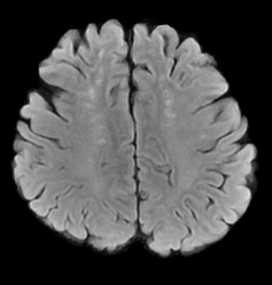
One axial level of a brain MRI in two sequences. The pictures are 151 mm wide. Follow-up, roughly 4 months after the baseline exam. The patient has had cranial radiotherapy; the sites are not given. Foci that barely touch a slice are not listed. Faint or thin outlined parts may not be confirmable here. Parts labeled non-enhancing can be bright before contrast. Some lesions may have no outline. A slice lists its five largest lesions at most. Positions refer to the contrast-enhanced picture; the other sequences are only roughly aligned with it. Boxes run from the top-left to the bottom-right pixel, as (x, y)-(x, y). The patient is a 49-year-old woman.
FLAIR image.
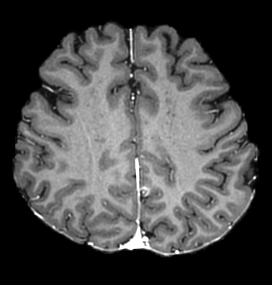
Post-contrast T1-weighted image.
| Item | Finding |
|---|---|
| Lesion 1 | enhancing nodule in the paramedian parietal region, 6 × 6 mm, no edema outlined; box (141, 187)-(150, 197) |